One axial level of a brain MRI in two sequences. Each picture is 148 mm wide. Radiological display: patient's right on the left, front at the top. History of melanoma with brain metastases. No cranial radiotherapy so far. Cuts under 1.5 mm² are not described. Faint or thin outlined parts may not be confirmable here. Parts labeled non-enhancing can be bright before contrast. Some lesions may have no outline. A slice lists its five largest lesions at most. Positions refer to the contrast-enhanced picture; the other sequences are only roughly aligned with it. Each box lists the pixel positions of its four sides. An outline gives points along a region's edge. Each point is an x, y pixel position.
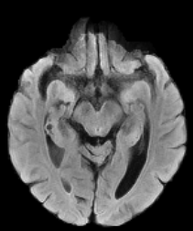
FLAIR image.
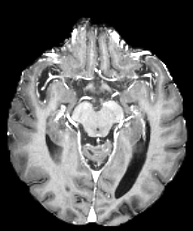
T1-weighted post-gadolinium image.
Five lesions are outlined on this slice. Over the right frontotemporal region there is a thin, surface-based enhancing metastasis, 36 mm from end to end in three parts. In the picture: parts at outline (37, 91) (39, 92) (39, 98) (37, 97) and outline (45, 58) (53, 58) (53, 64) (49, 65) (49, 62) (47, 60) (46, 61) (39, 61) (39, 59) (44, 59) and outline (39, 101) (41, 101) (42, 103) (39, 103). There is an enhancing lesion in the posterior fossa, near the midline, measuring 18 × 10 mm in four parts. No surrounding edema is seen on this slice. Position: largest parts at outline (86, 144) (90, 144) (93, 147) (90, 146) (86, 146) and outline (98, 145) (104, 145) (104, 147) (101, 146) (96, 147) and outline (105, 149) (108, 149) (108, 152) (107, 153) (104, 153) (104, 150). There is a lesion near the midline, measuring 2 mm. It is faint on this slice. No surrounding edema is seen on this slice. Location in the picture: box left=86, top=147, right=89, bottom=149. In the cerebellum near the midline there is an enhancing lesion, 3 mm. There is no edema around it at this level. Location in the picture: box left=98, top=163, right=101, bottom=166. An enhancing mass, 35 × 8 mm in three parts, lies in the left temporo-insular region. In the picture: parts at outline (146, 56) (154, 56) (155, 59) (152, 58) (148, 58) (146, 60) and (152, 95) and outline (154, 71) (158, 73) (158, 76) (155, 75).